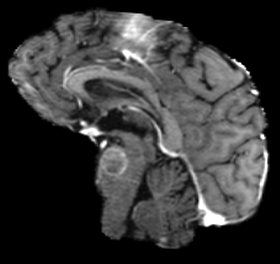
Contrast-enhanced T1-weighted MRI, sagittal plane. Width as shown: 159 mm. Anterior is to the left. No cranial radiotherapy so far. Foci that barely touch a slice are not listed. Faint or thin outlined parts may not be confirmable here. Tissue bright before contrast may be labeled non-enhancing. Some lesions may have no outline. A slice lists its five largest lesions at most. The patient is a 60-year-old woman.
- Two lesions are outlined on this slice.
- A thin, surface-based enhancing metastasis over the paramedian frontal region measures 13 × 9 mm.
- There is a ring-enhancing metastasis in the brainstem, measuring 18 × 16 mm. It enhances as a rim around a non-enhancing center.